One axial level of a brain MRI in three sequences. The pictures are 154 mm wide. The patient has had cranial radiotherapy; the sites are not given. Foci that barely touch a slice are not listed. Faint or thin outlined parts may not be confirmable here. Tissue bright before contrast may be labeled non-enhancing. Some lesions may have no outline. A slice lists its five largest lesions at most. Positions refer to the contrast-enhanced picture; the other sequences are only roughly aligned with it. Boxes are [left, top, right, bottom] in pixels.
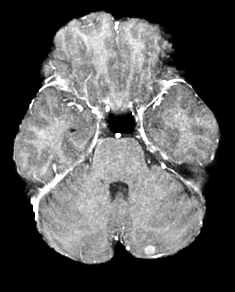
Post-contrast T1-weighted image.
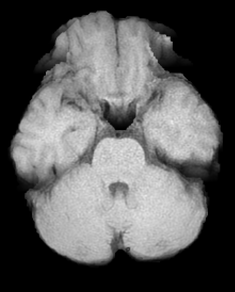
Pre-contrast T1-weighted image.
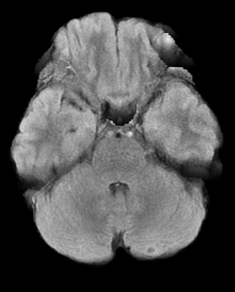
FLAIR image.
There is an enhancing nodule in the left cerebellar hemisphere, measuring 8 × 7 mm. Edema of 9 × 4 mm is outlined next to it on this slice. In the picture: box [144, 245, 155, 255].